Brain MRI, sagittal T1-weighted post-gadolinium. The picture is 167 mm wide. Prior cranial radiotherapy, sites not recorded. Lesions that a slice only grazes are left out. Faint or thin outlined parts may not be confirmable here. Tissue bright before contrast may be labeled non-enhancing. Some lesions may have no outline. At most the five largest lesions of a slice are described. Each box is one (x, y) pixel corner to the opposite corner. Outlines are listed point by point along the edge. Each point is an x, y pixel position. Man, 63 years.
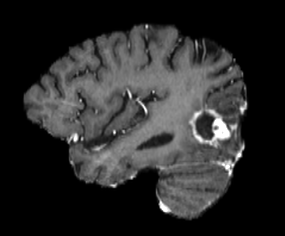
{"cavity": "in the right cerebral hemisphere, 17 × 13 mm; box (194, 112) to (216, 141)", "lesion 1": "enhancement along the surgical cavity in the right cerebral hemisphere, 28 × 23 mm; outline 201,109 214,109 228,124 236,125 231,137 227,141 220,141 216,148 212,145 200,144 188,125 193,114, with a gap at outline 203,112 212,114 215,118 212,126 213,137 211,140 203,140 197,133 197,127 194,124"}